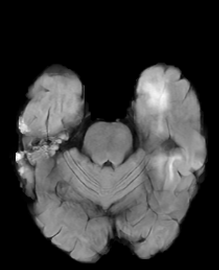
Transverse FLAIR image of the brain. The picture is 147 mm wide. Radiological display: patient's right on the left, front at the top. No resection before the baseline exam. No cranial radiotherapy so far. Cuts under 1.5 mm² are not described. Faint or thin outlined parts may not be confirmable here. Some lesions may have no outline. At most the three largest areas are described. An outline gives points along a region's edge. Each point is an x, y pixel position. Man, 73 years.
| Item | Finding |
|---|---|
| Edema 1 | 22 × 16 mm in the left temporal lobe; outline (149, 82) (163, 82) (169, 92) (169, 106) (162, 112) (148, 105) (144, 86) |
| Edema 2 | 18 × 16 mm; outline (160, 156) (165, 156) (168, 159) (171, 156) (182, 157) (180, 161) (177, 161) (174, 165) (173, 168) (174, 177) (172, 180) (169, 179) (167, 162) (166, 161) (164, 164) (160, 165) (158, 160) |